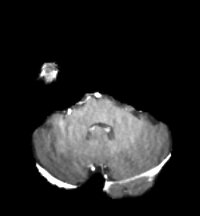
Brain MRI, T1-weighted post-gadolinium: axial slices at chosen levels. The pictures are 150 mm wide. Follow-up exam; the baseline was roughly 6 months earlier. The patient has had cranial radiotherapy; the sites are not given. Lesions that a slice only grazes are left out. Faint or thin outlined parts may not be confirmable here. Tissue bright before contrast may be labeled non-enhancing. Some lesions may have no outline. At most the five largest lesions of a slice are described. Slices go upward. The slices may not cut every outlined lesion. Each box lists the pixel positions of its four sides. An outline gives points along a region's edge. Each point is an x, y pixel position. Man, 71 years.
Slice 1: No lesion marked on this slice.
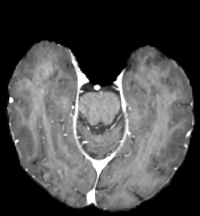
Slice 2: No lesion marked on this slice.
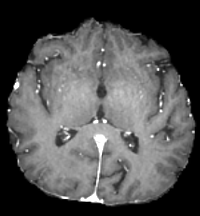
Slice 3: No metastasis is outlined at this level.
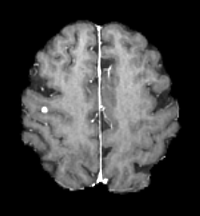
Slice 4: Enhancing lesion in the right frontal lobe, 7 × 6 mm, (44, 109).
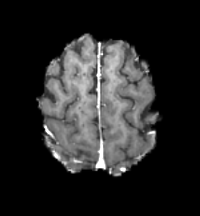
Slice 5: Enhancing tissue at the cavity margin over the right frontoparietal region, 14 mm from end to end in three parts, parts at (72, 160) and (83, 158) and (80, 163); surgical cavity in the right frontoparietal region, 9 × 5 mm; (77, 159).
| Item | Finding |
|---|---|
| Metastasis | single, 7 × 6 mm in the right frontal lobe, 0.09 mL |
| Cavity | in the right frontoparietal region, 12 × 7 mm, with 0.36 mL of enhancing tissue at its margin |